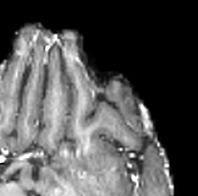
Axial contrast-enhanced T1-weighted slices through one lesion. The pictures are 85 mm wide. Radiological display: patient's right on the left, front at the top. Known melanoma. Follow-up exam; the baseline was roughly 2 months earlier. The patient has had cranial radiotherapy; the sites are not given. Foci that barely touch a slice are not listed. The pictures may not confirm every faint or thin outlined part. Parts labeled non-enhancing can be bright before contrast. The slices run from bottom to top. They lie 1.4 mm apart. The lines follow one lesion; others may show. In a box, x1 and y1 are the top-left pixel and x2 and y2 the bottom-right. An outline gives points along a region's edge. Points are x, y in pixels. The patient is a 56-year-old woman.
Slice 1: the lesion has no outline here.
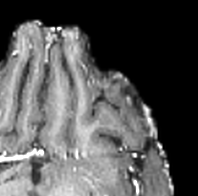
Slice 2: 3 mm, box x1=127 y1=98 x2=131 y2=105.
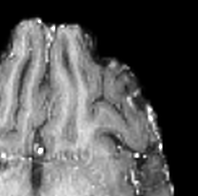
Slice 3: 9 × 4 mm in two parts, parts at outline 128,97 132,99 132,102 135,105 135,108 134,109 132,109 130,104 127,102 127,98 and outline 137,89 138,90 138,93 135,96 135,90.
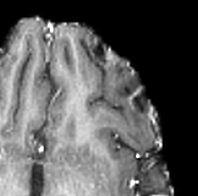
Slice 4: 11 mm long and up to 3 mm thick, outline 138,86 143,86 143,89 142,91 137,95 136,98 132,101 132,102 135,105 135,108 132,109 130,105 130,94 132,93.
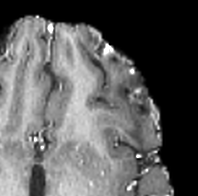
Slice 5: 8 × 6 mm in two parts, parts at outline 136,88 141,88 142,91 135,94 135,102 130,103 130,94 134,92 and outline 139,99 141,99 142,104 138,103.
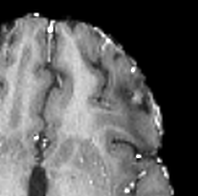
Slice 6: 6 × 6 mm, outline 137,90 143,94 141,104 134,103 131,100.
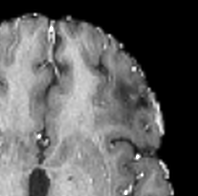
Slice 7: 2 mm, box x1=130 y1=94 x2=135 y2=99.
The images show enhancing tissue at the cavity margin in the left frontal lobe. It extends over 11 mm in the axial plane and 8 mm in height; volume 0.11 mL.